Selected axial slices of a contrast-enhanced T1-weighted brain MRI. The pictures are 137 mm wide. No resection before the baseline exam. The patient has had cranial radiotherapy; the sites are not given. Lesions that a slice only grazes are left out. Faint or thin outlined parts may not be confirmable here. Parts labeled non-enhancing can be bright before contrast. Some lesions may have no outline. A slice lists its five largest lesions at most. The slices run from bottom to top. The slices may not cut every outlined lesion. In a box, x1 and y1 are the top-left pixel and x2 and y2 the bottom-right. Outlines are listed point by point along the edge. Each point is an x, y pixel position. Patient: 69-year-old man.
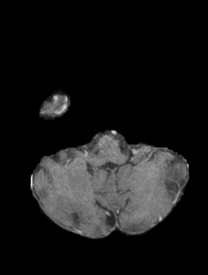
Slice 1: No metastasis is outlined at this level.
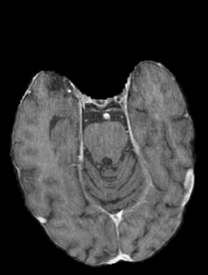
Slice 2: No metastasis is outlined at this level.
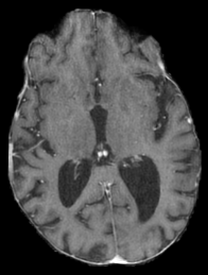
Slice 3: No metastasis is outlined at this level.
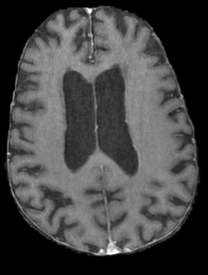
Slice 4: No metastasis is outlined at this level.
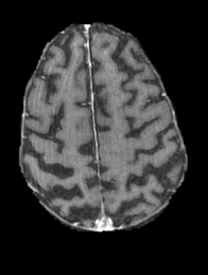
Slice 5: No metastasis recorded here.
{"metastases": "none outlined"}